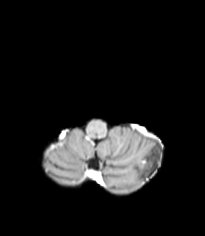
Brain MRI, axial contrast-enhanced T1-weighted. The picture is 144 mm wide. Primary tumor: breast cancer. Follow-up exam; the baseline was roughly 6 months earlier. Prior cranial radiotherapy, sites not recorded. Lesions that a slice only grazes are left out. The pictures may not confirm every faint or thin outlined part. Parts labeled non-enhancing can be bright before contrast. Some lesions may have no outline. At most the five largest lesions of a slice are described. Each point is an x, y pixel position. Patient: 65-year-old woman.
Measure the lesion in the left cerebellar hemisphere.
About 4 mm.
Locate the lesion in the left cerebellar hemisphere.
(143, 162).
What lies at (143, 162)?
A metastasis, 4 mm, lies in the left cerebellar hemisphere.